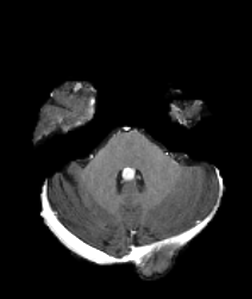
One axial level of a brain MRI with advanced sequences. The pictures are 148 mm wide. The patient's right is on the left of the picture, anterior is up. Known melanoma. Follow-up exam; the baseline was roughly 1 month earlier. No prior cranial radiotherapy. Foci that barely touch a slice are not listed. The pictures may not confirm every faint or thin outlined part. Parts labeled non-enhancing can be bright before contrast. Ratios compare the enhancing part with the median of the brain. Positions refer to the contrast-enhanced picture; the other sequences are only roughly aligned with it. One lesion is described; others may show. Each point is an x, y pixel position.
Contrast-enhanced T1-weighted image.
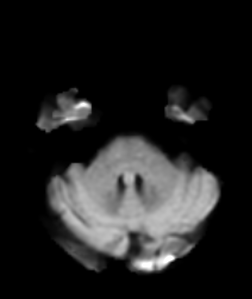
Diffusion-weighted image.
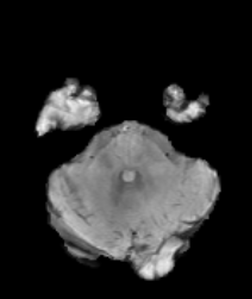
Susceptibility-weighted image.
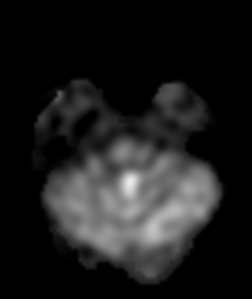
Arterial spin labeling perfusion image.
Near the midline there is an enhancing metastasis, 10 × 9 mm. In the picture: (128, 174). The ASL signal of the enhancing part is about 1.8 times that of brain.